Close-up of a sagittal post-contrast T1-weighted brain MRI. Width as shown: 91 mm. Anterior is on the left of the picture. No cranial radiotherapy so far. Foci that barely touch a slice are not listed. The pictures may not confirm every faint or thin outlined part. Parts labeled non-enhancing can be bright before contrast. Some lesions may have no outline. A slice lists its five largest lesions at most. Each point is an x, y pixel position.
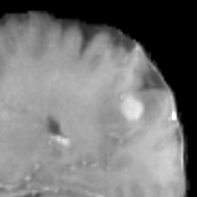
A faint lesion, 4 mm, lies in the right frontoparietal region. Position: (57, 74). In the right parieto-occipital region there is a metastatic lesion, 14 × 11 mm. In the picture: (132, 108).